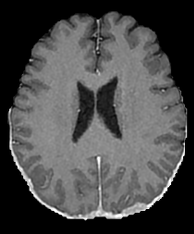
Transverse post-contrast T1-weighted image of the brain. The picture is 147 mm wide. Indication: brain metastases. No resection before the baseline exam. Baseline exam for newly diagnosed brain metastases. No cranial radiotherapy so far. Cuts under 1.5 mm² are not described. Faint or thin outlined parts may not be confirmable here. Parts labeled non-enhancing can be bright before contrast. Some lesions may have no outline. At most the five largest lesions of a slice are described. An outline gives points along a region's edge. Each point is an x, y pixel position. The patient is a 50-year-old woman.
- Two lesions are outlined on this slice.
- A thin, surface-based enhancing metastasis, 91 mm long and up to 4 mm thick, lies over the right parieto-occipital region. In the picture: outline 10,127 12,127 11,144 13,152 18,159 18,163 32,181 33,188 36,194 42,201 64,214 67,213 70,216 88,215 88,219 85,221 83,219 67,219 66,217 63,217 50,210 47,207 45,207 34,198 30,192 30,189 26,181 23,179 23,177 18,170 16,163 13,161 11,151 9,150.
- Over the left cerebral hemisphere there is a sheet-like enhancing lesion, 73 mm long and up to 8 mm thick. Position: outline 183,152 185,154 178,173 175,175 171,185 159,201 157,201 150,209 124,217 122,219 115,219 115,215 121,214 123,210 131,207 135,203 145,203 147,205 158,196 164,190 168,180 173,175 173,170 177,166.